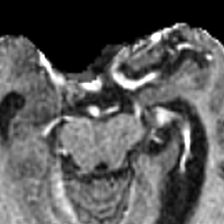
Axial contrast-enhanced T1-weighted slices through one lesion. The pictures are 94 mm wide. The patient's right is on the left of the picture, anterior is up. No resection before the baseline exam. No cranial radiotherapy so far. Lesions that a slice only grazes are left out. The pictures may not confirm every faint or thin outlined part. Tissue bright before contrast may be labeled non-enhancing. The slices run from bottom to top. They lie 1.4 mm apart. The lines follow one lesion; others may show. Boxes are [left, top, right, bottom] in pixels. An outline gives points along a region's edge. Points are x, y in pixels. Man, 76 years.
Slice 1: the lesion has no outline here.
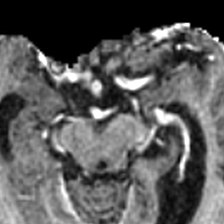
Slice 2: 7 × 5 mm, outline 95,80 100,80 102,85 100,96 96,96 91,90 91,85.
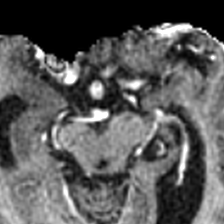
Slice 3: 8 × 6 mm, outline 92,83 101,83 103,88 101,100 96,100 90,95.
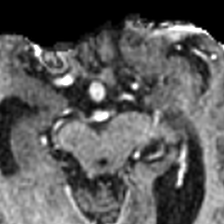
Slice 4: 8 × 7 mm, outline 92,83 101,83 103,85 103,100 100,102 92,100 90,97 90,85.
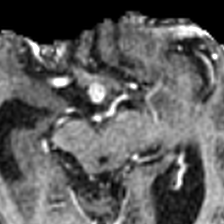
Slice 5: 10 × 9 mm, outline 92,83 101,83 107,90 107,95 101,105 96,105 91,101 86,92.
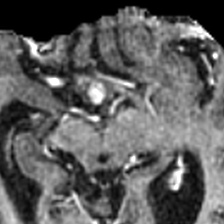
Slice 6: 10 × 9 mm, outline 92,83 101,83 107,91 101,105 92,105 90,97 86,93.
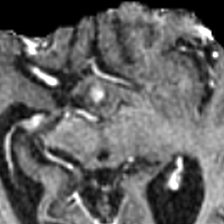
Slice 7: 9 × 6 mm, outline 98,83 103,88 103,100 99,106 90,97 90,90.
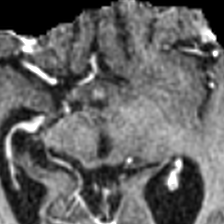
Slice 8: 3 mm, box [95, 91, 102, 97].
- The images show an enhancing nodule near the midline.
- It measures 10 × 9 mm in the axial plane and 9 mm in total height, with a volume of 0.34 mL.